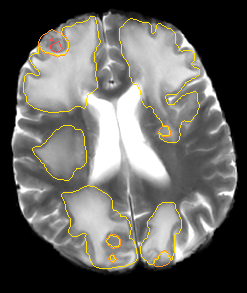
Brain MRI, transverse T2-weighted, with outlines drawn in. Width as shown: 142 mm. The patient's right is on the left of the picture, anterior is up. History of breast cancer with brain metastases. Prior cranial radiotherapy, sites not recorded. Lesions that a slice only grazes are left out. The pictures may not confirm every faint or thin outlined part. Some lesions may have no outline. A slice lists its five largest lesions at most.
Orange: tumor; red: non-enhancing core; yellow: edema.
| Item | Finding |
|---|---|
| Lesions on this slice | 5 |
| Lesion 1 | lesion in the right frontal lobe, 18 × 14 mm, edema 63 × 43 mm |
| Lesion 2 | metastasis in the right parietal lobe, 9 × 8 mm, edema 57 × 36 mm |
| Lesion 3 | metastasis in the right parieto-occipital region, 5 mm, shared edema |
| Lesion 4 | lesion in the left parieto-occipital region, 10 × 8 mm, edema 38 × 20 mm |
| Lesion 5 | lesion in the left subinsular region, 7 × 6 mm, edema 76 × 39 mm |